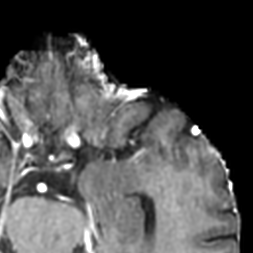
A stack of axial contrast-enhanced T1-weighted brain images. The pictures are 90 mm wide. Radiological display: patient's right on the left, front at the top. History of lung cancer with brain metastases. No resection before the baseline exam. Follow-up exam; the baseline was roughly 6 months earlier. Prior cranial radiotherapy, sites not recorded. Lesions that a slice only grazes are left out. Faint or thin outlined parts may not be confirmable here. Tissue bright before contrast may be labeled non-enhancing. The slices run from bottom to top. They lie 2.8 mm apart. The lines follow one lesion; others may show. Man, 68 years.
Slice 1: the lesion has no outline here.
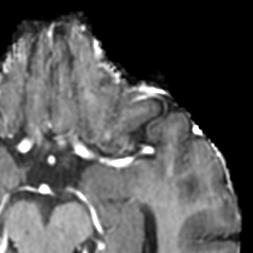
Slice 2: 5 × 3 mm.
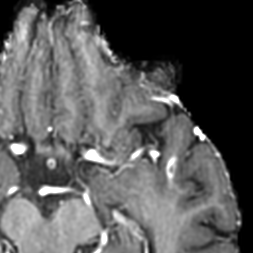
Slice 3: 9 × 4 mm.
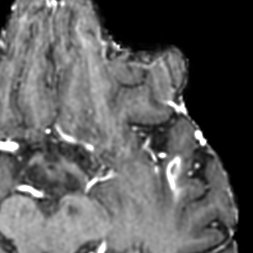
Slice 4: 17 mm long and up to 6 mm thick.
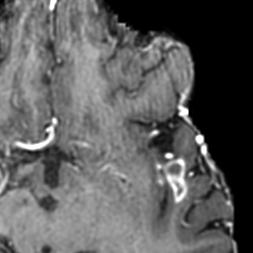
Slice 5: 17 × 10 mm, with a non-enhancing core.
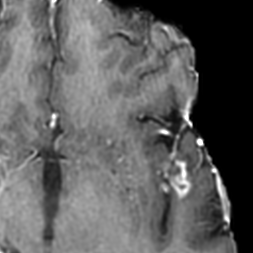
Slice 6: 14 × 8 mm.
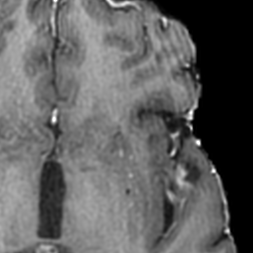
Slice 7: 8 × 5 mm.
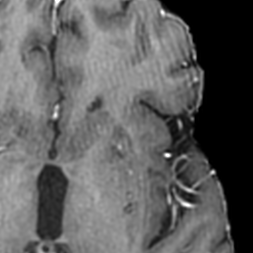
Slice 8: the lesion has no outline here.
Findings: The images show enhancement along the surgical cavity in the left temporo-insular region. It extends over 17 mm in the axial plane and 15 mm in height; volume 0.85 mL. The non-enhancing core makes up 10% of its volume.